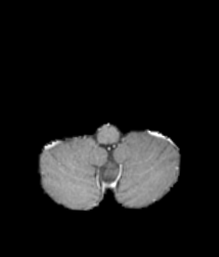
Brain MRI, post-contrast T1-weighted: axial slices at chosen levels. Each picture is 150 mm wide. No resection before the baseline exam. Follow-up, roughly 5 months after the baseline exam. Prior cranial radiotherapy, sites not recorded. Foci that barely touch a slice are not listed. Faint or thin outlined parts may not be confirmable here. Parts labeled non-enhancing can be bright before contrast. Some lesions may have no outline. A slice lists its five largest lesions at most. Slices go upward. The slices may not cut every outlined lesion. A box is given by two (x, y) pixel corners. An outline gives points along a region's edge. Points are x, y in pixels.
Slice 1: Poorly enhancing lesion in the right cerebellar hemisphere, 2 mm, box (58, 163)-(61, 166).
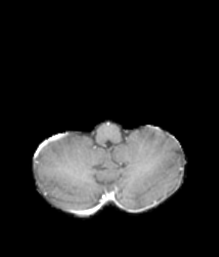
Slice 2: No metastasis is outlined at this level.
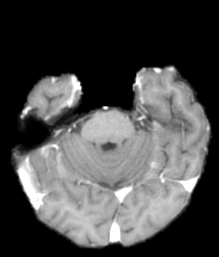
Slice 3: No metastasis is outlined at this level.
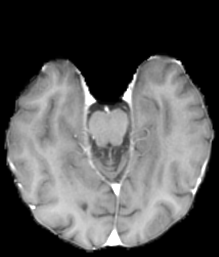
Slice 4: No metastasis recorded here.
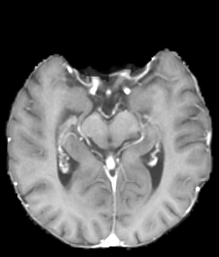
Slice 5: Metastasis in the right parieto-occipital region, 3 mm.
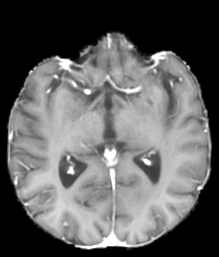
Slice 6: Enhancing metastasis in the right parieto-occipital region, 4 mm.
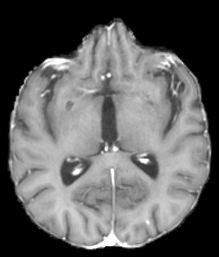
Slice 7: Enhancing nodule in the left parieto-occipital region, 5 mm.
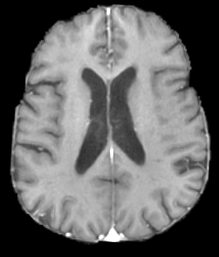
Slice 8: Enhancing nodule in the right deep gray matter, 3 mm.
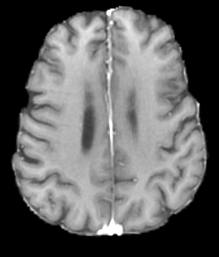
Slice 9: No metastasis recorded here.
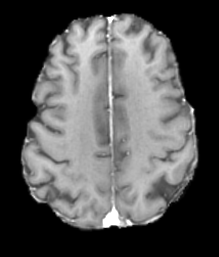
Slice 10: No metastasis recorded here.
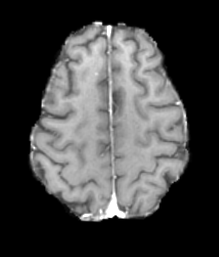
Slice 11: Poorly enhancing lesion in the right frontal lobe, 4 mm, box (94, 72)-(98, 77).
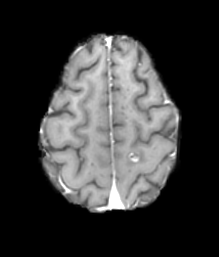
Slice 12: Enhancing lesion in the left frontoparietal region, 9 × 8 mm.
Findings: Number of metastases: seven; total tumor volume 0.38 mL. The largest by volume lies in the left frontoparietal region and measures 9 × 8 mm. Supratentorial: six; infratentorial: one.
Impression: Multiple brain metastases.